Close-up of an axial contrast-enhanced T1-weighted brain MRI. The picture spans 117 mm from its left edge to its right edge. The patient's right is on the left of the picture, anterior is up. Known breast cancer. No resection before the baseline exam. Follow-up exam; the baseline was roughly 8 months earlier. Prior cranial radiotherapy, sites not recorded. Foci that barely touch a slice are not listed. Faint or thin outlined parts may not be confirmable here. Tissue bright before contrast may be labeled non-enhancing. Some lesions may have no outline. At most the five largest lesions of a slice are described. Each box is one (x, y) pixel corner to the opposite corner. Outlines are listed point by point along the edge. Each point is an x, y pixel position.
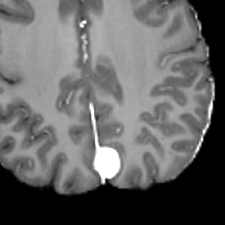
Findings: There is a plaque-like enhancing deposit over the left cerebral hemisphere, measuring 40 mm from end to end in two parts. Location in the picture: parts at outline 195,154 195,157 192,159 192,156 and outline 211,84 215,85 215,89 214,90 215,90 215,96 212,99 213,100 213,106 211,109 211,119 208,122 208,128 204,130 202,146 200,147 199,150 195,152 195,147 199,141 199,137 202,135 204,128 204,124 207,122 208,100 211,98 211,94 212,94 211,93. A plaque-like enhancing deposit, 2 mm, lies over the left cerebral hemisphere. In the picture: box (195, 16) to (198, 19).
Impression: Multiple brain metastases.